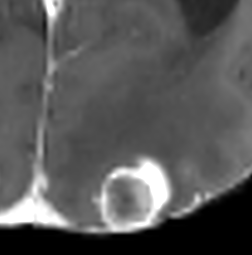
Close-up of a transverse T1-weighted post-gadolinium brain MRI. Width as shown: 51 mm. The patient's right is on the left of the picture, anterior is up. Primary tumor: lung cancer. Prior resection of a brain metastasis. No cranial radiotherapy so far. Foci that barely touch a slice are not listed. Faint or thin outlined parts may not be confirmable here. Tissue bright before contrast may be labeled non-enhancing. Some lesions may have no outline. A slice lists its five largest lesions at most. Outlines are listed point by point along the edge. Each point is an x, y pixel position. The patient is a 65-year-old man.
- An enhancing metastasis in the left parieto-occipital region measures 18 × 15 mm. It enhances as a rim around a non-enhancing center. Location in the picture: outline (138, 157) (155, 157) (171, 176) (171, 200) (145, 233) (108, 233) (93, 198) (113, 168).